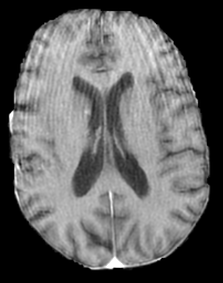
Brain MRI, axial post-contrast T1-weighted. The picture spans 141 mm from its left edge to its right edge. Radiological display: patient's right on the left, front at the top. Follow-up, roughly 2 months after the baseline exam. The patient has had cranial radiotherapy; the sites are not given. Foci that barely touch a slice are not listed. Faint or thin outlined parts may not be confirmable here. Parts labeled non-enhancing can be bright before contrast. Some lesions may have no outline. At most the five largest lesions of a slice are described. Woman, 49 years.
There is a metastasis in the right deep gray matter, measuring 5 mm.